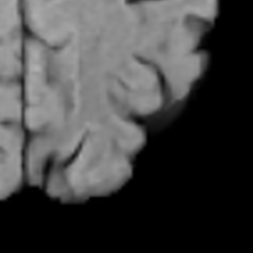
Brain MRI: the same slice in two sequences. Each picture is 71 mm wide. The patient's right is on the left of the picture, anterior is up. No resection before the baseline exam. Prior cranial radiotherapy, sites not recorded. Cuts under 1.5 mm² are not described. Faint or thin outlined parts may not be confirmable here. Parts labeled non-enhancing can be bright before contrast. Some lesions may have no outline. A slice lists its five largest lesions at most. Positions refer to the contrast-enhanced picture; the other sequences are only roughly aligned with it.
T2 FLAIR image.
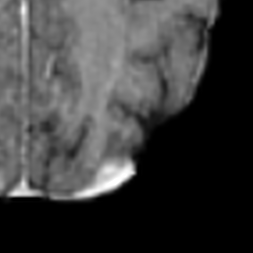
T1-weighted post-gadolinium image.
In the right parieto-occipital region there is an enhancing nodule, 4 mm in the part shown. A sheet-like enhancing lesion over the left parieto-occipital region measures 19 mm long and up to 8 mm thick.